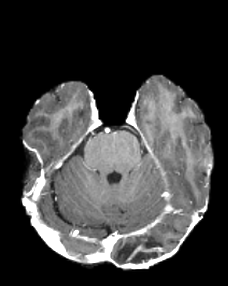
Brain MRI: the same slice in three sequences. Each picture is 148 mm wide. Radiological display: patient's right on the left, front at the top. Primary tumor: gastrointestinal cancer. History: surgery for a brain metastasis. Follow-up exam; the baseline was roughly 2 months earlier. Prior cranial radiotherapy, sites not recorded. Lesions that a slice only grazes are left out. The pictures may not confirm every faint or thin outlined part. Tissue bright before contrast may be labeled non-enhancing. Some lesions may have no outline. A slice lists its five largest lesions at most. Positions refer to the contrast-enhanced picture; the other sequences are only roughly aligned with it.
Contrast-enhanced T1-weighted image.
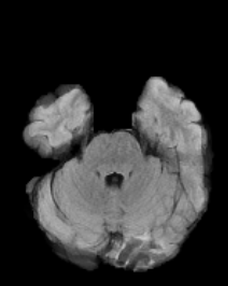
FLAIR image.
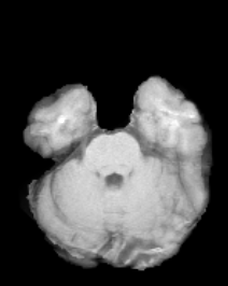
Unenhanced T1-weighted image.
Postoperative cavity near the tentorium on the left, 33 × 19 mm. T2/FLAIR-bright signal of 5 × 5 mm, edema or treatment change, borders it.